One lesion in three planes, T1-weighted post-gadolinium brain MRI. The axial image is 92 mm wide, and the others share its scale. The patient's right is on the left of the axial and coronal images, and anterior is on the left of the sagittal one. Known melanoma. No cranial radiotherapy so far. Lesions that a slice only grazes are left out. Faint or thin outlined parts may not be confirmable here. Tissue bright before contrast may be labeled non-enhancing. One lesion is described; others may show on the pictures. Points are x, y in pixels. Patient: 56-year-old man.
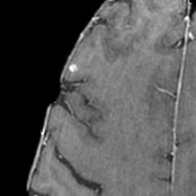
Axial: 6 × 5 mm, (71, 67).
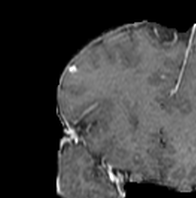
Coronal: 8 × 6 mm, (72, 68).
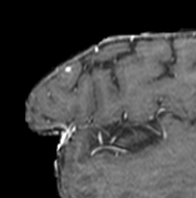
Sagittal: 8 × 5 mm, (67, 68).
- The images show a metastasis in the right frontal lobe.
- Overall size: 6 × 5 mm axially, 8 mm craniocaudally; volume 0.09 mL.
- The part labeled non-enhancing makes up 72% of its volume.